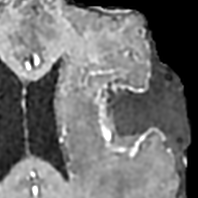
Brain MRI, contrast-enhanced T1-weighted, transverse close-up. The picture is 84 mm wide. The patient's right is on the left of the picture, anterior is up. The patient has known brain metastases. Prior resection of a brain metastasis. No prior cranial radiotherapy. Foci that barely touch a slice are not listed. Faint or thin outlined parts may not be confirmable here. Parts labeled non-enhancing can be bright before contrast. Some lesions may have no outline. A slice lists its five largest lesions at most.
{"cavity": "in the left fronto-insular region, 33 × 24 mm"}